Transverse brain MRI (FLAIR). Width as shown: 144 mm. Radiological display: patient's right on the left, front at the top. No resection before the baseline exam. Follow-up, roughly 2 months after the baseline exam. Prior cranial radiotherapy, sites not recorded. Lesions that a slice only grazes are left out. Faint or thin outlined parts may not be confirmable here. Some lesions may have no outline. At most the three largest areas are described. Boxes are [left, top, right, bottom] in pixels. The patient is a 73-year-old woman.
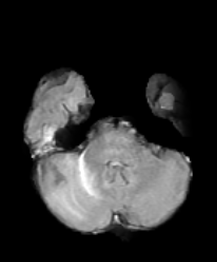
Bright signal of 46 × 37 mm, edema or treatment change, lies around a 27 × 20 mm lesion near the tentorium on the right. Extent of the bright signal: box [46, 153, 102, 221].